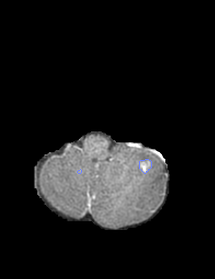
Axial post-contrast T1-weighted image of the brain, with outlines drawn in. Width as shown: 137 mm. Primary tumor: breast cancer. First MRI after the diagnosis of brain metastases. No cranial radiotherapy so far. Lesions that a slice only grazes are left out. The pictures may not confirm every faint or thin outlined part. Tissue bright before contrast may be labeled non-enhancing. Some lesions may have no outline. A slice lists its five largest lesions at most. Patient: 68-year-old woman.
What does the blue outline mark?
A lesion in the right medial cerebellum measures 2 mm. It barely stands out from the surrounding brain here. An enhancing lesion in the left cerebellar hemisphere measures 9 × 8 mm.